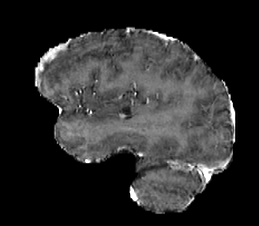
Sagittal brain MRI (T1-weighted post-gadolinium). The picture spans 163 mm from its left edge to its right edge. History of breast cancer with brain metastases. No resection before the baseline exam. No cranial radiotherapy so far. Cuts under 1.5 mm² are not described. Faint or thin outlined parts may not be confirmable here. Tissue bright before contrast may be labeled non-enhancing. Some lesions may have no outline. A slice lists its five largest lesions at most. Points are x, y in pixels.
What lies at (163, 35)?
Over the left cerebral hemisphere there is a thin, surface-based enhancing metastasis, 92 mm from end to end in seven parts.